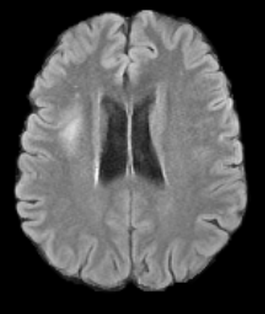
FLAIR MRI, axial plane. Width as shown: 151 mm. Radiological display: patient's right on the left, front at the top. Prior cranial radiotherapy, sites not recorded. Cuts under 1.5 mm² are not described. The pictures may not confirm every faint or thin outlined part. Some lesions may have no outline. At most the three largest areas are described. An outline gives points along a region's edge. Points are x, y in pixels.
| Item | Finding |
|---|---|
| Edema 1 | 29 × 14 mm; outline (74, 106) (82, 107) (84, 128) (80, 134) (77, 151) (70, 156) (65, 149) (65, 145) (59, 139) (61, 131) (59, 124) (65, 118) (66, 112) |